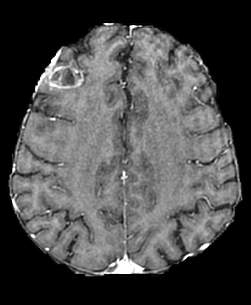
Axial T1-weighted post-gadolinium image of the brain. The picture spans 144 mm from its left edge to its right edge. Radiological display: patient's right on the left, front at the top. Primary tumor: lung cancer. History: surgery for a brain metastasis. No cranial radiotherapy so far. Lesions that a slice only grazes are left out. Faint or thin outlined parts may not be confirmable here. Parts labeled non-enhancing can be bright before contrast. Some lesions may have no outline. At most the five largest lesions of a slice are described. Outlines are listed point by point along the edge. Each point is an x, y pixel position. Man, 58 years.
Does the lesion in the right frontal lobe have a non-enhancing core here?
No non-enhancing core is outlined in it.
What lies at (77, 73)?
In the right frontal lobe there is enhancing tissue at the cavity margin, 22 mm long and up to 6 mm thick.